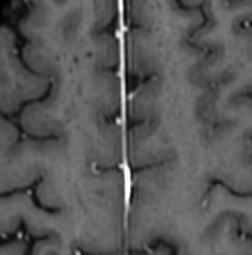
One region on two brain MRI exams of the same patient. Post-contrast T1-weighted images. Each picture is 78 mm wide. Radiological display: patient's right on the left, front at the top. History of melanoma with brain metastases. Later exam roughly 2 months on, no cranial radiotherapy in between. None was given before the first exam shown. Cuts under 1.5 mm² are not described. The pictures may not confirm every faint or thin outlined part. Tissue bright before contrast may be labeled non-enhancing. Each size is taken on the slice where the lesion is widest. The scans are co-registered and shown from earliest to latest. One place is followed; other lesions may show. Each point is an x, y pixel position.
First exam: 10 × 1 mm, 0.10 mL, (127, 171).
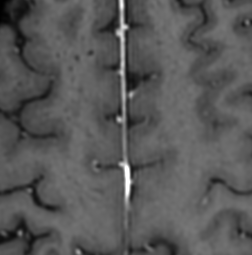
Second exam: 10 × 2 mm, 0.07 mL, (127, 171).
{"lesion": "lesion in the paramedian frontoparietal region", "second exam": "measures 10 mm, previously 10 mm (volume 0.10 to 0.07 mL)"}